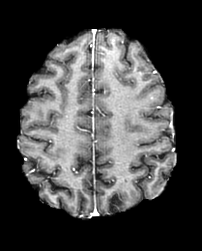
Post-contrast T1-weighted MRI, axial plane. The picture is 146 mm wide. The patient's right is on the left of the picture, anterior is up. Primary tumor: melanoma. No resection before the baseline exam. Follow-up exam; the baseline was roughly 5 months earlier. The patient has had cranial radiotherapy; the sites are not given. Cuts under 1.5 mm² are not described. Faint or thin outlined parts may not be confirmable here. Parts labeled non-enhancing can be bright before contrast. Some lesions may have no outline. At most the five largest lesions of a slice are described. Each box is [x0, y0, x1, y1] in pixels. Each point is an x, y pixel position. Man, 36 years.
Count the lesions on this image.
One: 2 mm in the left frontal lobe.
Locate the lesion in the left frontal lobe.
Box [151, 97, 154, 100].
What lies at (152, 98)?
In the left frontal lobe there is a lesion, 2 mm.